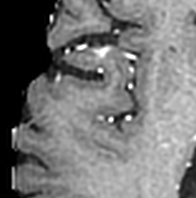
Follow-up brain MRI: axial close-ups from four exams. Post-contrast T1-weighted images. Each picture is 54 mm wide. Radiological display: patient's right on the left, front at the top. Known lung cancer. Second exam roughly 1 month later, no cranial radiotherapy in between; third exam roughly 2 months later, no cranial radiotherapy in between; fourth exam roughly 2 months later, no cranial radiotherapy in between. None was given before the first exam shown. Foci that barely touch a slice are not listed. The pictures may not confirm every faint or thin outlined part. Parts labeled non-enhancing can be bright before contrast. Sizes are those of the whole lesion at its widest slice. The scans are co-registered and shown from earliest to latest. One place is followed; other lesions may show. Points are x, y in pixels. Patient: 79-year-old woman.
First exam: 5 × 4 mm, 0.04 mL, (101, 52).
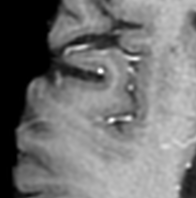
Second exam: 3 mm, 0.009 mL, (102, 52).
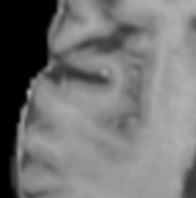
Third exam: no lesion outlined at this place.
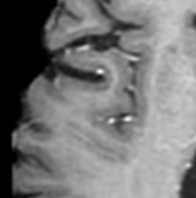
Fourth exam: no lesion outlined at this place.
Findings: Target: a lesion in the right frontal lobe. On the second exam, it has shrunk from 5 to 3 mm. On the third exam, it is not outlined any more (3 mm before). On the fourth exam, it still has no outline.
Impression: Lesion in the right frontal lobe: no longer outlined.